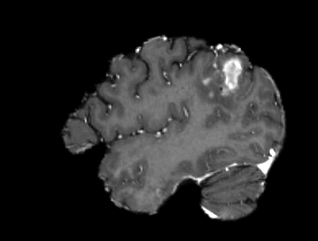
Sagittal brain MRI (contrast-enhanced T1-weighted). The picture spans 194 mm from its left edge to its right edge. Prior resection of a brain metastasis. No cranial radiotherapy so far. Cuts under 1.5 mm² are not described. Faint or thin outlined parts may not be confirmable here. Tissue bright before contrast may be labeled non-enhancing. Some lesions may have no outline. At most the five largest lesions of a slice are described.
{"cavity": "in the left parieto-occipital region, 20 × 19 mm", "lesion 1": "enhancing tissue at the cavity margin over the left parietal region, 32 mm from end to end in five parts"}